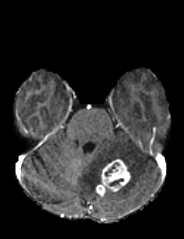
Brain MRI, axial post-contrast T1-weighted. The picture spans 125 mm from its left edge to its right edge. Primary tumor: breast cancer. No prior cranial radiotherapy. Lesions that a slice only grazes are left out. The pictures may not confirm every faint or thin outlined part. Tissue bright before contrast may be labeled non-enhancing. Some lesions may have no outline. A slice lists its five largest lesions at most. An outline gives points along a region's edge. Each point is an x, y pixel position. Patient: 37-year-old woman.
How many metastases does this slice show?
One: 30 × 20 mm in the left cerebellar hemisphere.
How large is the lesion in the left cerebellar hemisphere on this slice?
About 30 × 20 mm.